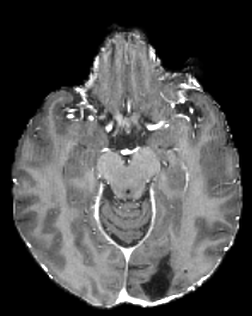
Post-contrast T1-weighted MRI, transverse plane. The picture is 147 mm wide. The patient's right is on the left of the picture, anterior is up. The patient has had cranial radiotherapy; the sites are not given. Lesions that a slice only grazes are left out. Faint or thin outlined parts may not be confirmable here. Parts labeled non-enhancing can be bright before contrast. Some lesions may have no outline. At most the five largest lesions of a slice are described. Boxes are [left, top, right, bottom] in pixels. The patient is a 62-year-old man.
Findings: Postoperative cavity near the tentorium on the left, 29 × 21 mm. Position: box [140, 255, 176, 303].
Impression: Surgical cavity.